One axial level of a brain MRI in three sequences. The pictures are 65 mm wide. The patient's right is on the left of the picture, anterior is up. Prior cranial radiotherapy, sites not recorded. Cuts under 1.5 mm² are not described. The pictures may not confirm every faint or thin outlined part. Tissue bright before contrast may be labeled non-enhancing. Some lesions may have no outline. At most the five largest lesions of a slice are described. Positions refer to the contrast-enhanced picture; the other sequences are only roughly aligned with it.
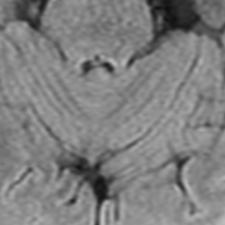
FLAIR image.
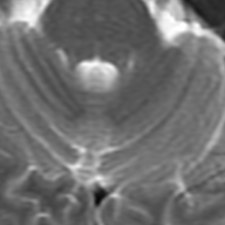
T2-weighted image.
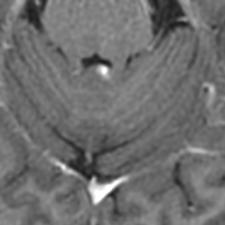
T1-weighted post-gadolinium image.
- There is an enhancing metastasis near the midline, measuring 6 × 4 mm. There is no edema around it at this level.